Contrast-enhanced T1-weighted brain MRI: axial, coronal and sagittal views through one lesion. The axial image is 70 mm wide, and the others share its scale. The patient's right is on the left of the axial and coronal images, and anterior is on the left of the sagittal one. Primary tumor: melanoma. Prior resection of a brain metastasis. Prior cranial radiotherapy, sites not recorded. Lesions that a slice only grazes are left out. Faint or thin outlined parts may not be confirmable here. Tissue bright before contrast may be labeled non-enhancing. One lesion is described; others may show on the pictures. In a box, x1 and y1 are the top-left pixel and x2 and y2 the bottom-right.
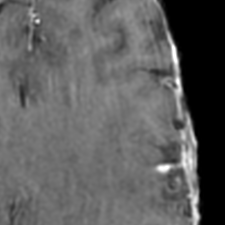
Axial: 9 × 4 mm, box x1=153 y1=163 x2=181 y2=175.
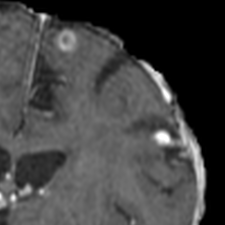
Coronal: 9 × 5 mm, box x1=152 y1=129 x2=180 y2=145.
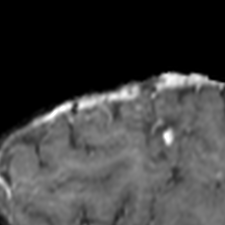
Sagittal: 5 × 4 mm, box x1=163 y1=129 x2=175 y2=145.
Findings: The images show enhancement along the surgical cavity in the left frontal lobe. It extends over 9 mm in the axial plane and 5 mm in height; volume 0.08 mL.